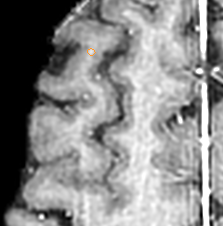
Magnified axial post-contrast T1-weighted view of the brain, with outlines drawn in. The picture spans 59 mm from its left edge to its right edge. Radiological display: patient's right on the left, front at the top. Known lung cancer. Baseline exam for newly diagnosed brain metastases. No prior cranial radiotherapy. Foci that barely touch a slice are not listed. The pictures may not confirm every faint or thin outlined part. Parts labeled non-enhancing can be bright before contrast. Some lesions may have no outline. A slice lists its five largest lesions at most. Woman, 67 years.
Orange: tumor.
There is an enhancing metastasis in the right frontal lobe, measuring 2 mm.